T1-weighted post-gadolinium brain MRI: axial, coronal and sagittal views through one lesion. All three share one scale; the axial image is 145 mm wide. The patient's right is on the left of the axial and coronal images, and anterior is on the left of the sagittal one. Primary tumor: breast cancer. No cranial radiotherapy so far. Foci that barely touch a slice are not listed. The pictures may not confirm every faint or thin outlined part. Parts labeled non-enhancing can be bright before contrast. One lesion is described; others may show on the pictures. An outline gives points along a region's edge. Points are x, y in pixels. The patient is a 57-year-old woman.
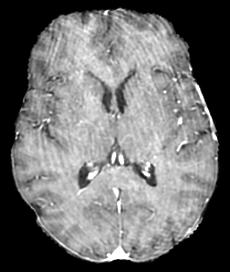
Axial: 51 mm from end to end in two parts, parts at (43, 225) and outline 82,257 89,257 95,260 104,259 104,262 95,262 94,261 90,261 86,259 83,259.
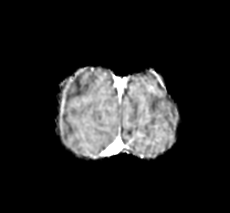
Coronal: 46 mm long and up to 4 mm thick, outline 81,68 85,68 85,71 83,71 81,74 78,75 73,80 73,82 71,83 69,87 69,92 65,97 65,106 63,110 64,112 63,113 63,124 62,125 64,128 63,137 60,134 59,122 60,121 60,104 62,99 63,90 65,84 70,76 73,76 74,73.
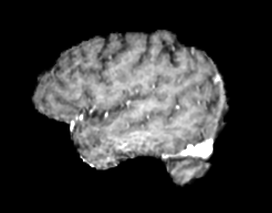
Sagittal: 32 mm long and up to 4 mm thick, outline 216,73 219,74 220,79 224,85 225,100 224,101 224,107 220,112 220,116 218,118 218,123 215,124 217,118 216,117 217,114 216,113 218,110 219,107 218,106 218,101 220,95 218,90 218,84 220,83 217,82 217,80 215,78.
There is a thin, surface-based enhancing metastasis over the right parieto-occipital region. It extends over 51 mm in the axial plane and 47 mm in height; volume 2.0 mL.